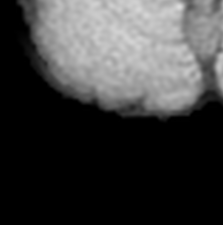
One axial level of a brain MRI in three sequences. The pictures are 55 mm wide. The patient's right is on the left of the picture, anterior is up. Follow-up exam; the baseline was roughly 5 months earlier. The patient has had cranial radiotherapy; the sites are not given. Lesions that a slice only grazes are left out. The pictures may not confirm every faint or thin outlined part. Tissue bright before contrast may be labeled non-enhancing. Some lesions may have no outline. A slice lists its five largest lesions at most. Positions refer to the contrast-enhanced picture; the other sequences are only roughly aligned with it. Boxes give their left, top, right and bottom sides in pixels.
Unenhanced T1-weighted image.
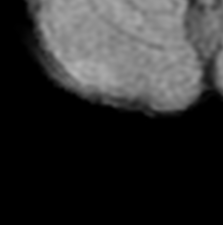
FLAIR image.
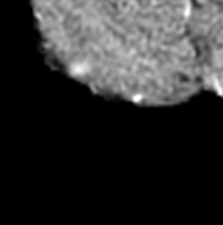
Post-contrast T1-weighted image.
In the right cerebellar hemisphere there is a metastasis, 5 × 4 mm. Bright T2/FLAIR signal (edema or treatment change) of 8 × 6 mm surrounds it. Location in the picture: box left=70, top=62, right=90, bottom=79.